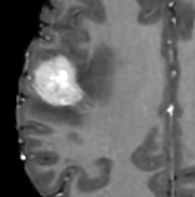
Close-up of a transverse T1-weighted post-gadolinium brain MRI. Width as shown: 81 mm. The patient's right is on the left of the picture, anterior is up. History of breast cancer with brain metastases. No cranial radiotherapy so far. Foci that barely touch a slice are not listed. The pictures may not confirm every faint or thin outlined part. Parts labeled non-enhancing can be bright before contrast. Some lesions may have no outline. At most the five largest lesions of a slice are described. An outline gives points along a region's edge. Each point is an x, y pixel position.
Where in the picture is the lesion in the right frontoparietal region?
Outline (54, 55) (65, 55) (77, 67) (84, 93) (78, 105) (46, 104) (31, 85) (35, 67).
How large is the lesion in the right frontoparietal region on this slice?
About 24 × 22 mm.
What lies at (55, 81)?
An enhancing lesion in the right frontoparietal region measures 24 × 22 mm.